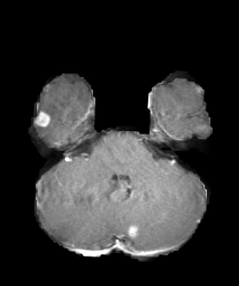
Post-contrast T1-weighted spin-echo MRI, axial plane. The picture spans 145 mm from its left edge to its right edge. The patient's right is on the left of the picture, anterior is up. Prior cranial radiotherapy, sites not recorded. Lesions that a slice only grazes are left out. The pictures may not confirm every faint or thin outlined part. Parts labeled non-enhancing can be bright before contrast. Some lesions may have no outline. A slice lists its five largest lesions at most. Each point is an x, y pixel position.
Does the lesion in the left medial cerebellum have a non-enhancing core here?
No non-enhancing core is outlined in it.
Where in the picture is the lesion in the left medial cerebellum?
(131, 230).